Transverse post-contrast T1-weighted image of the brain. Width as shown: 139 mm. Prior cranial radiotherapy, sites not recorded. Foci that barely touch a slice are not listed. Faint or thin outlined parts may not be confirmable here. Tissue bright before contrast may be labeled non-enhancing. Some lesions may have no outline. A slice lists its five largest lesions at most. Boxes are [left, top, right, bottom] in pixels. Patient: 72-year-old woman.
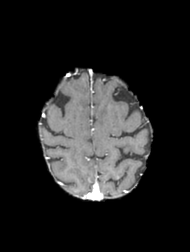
- In the left parietal lobe there is a poorly enhancing lesion, 4 mm. In the picture: box [115, 175, 120, 180].